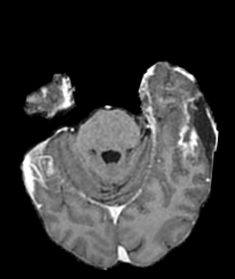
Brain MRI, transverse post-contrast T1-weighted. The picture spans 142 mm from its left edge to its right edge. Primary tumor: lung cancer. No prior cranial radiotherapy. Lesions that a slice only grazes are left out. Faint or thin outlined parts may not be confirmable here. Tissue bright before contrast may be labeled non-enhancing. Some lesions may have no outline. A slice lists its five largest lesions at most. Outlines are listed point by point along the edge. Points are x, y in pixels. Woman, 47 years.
{"cavity": "in the left temporal lobe, 29 × 20 mm; parts at outline 196,97 201,97 205,102 206,111 211,121 212,133 206,138 200,138 193,129 190,133 190,141 185,143 183,141 184,135 190,128 188,125 190,120 188,116 188,102 196,109 197,108 193,106 193,102 and outline 191,151 195,151 195,158 190,163 186,163 185,159", "lesion 1": "enhancing tissue at the cavity margin in the left temporal lobe, 39 × 13 mm in three parts; parts at outline 184,125 188,126 188,130 184,135 185,142 190,140 190,132 193,129 196,130 199,137 198,146 195,148 194,151 192,151 188,155 186,160 183,161 182,153 178,149 177,142 180,137 178,133 181,130 182,126 and outline 188,97 196,98 194,101 194,105 197,109 194,109 189,102 187,115 183,111 183,102 and outline 188,116 190,117 190,122 187,122 186,119"}